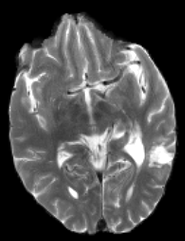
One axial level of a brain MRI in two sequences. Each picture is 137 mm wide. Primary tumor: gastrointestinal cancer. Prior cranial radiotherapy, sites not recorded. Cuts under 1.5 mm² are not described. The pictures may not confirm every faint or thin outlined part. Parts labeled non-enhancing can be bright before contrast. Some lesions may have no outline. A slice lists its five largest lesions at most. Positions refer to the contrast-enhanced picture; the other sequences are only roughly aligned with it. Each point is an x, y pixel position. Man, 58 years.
T2-weighted image.
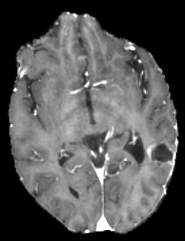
Post-contrast T1-weighted image.
A resection cavity of 17 × 17 mm lies in the left temporal lobe. T2/FLAIR-bright signal of 21 × 11 mm, edema or treatment change, borders it. Position: (162, 153). There is enhancement along the surgical cavity in the left temporal lobe, measuring 23 mm long and up to 4 mm thick. It touches the same patch of bright signal. In the picture: (149, 148).